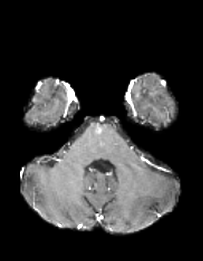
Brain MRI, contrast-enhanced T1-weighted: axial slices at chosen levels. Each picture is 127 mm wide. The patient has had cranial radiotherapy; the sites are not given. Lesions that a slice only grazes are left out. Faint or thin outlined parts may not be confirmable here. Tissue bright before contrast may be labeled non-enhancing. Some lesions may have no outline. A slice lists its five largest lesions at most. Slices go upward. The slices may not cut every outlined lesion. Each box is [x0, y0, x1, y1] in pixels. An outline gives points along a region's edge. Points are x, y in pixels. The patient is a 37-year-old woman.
Slice 1: No lesion marked on this slice.
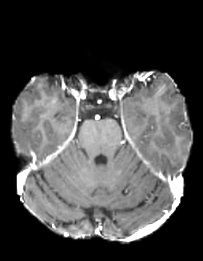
Slice 2: Poorly enhancing lesion in the left cerebellar hemisphere, 4 mm, outline 128,187 130,187 128,190 128,191 127,192 126,193 126,190; faint lesion in the left cerebellar hemisphere, 4 mm, (131, 191).
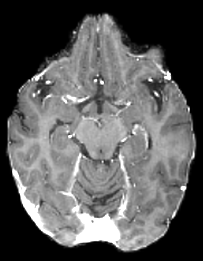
Slice 3: No metastasis is outlined at this level.
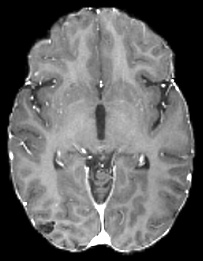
Slice 4: Enhancing nodule in the right frontal lobe, 3 mm, box [34, 71, 39, 76]; surgical cavity in the right occipital lobe, 13 × 8 mm; outline 52,221 56,221 56,224 52,232 47,235 44,232 41,234 37,231 37,226 39,224 50,223.
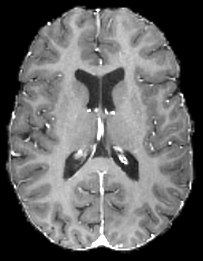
Slice 5: Enhancing lesion in the left occipital lobe, 3 mm, box [119, 243, 123, 247].
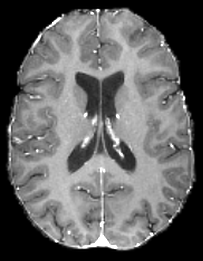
Slice 6: Enhancing lesion in the right parieto-occipital region, 4 mm, box [67, 229, 71, 235].
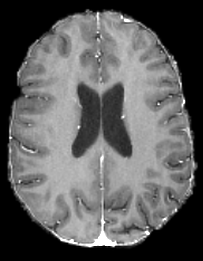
Slice 7: No metastasis recorded here.
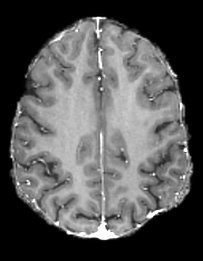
Slice 8: No lesion marked on this slice.
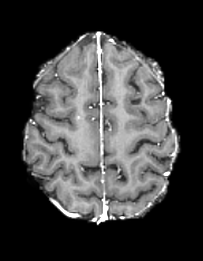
Slice 9: Metastasis in the right frontal lobe, 3 mm, box [76, 116, 79, 120]; surgical cavity in the left frontal lobe, 7 × 4 mm; outline 136,98 141,98 142,101 138,105 132,105 131,101.
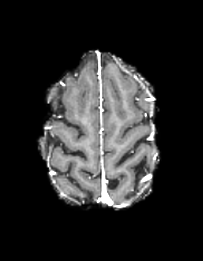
Slice 10: No metastasis recorded here.
Findings: Six metastases are outlined on this exam, with a total volume of 0.07 mL. The largest by volume lies in the right frontal lobe and measures 3 mm. Four lie above the tentorium and two below it. Surgical cavity in the right occipital lobe, 13 × 8 mm, with no outlined tumor touching it. Surgical cavity in the left frontal lobe, 8 × 4 mm, with no outlined tumor touching it.
Impression: Multiple brain metastases.